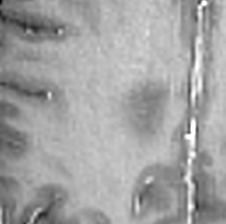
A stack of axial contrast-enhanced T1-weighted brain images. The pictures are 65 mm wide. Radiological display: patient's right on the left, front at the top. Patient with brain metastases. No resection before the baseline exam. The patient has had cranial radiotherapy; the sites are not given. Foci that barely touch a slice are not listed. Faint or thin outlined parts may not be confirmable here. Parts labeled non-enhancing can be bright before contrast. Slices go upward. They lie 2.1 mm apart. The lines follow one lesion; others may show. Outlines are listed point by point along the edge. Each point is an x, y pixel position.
Slice 1: the lesion has no outline here.
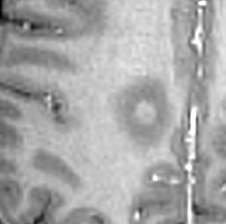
Slice 2: 8 × 7 mm, faint, outline 142,100 154,103 156,107 153,124 142,124 134,116 134,103.
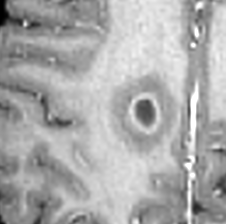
Slice 3: 13 × 11 mm, with a non-enhancing core, outline 136,92 154,92 161,101 164,123 160,132 139,134 130,125 129,103.
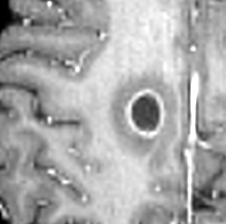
Slice 4: 15 × 13 mm, with a non-enhancing core, outline 140,90 155,90 164,97 164,130 155,139 140,139 124,118 124,104.
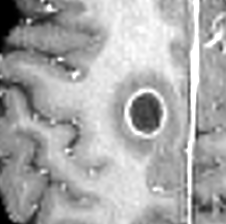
Slice 5: 16 × 14 mm, with a non-enhancing core, outline 143,85 153,85 160,90 171,108 171,118 155,139 147,139 145,135 135,139 124,123 124,104.
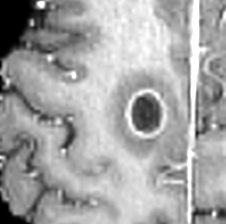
Slice 6: 15 × 13 mm, with a non-enhancing core, outline 135,90 155,90 166,100 169,117 155,139 135,139 124,123 124,104.
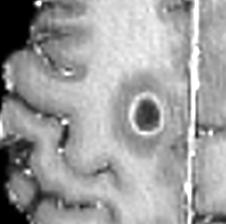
Slice 7: 14 × 11 mm, with a non-enhancing core, outline 141,92 160,95 166,108 164,130 153,139 133,133 129,123 129,103.
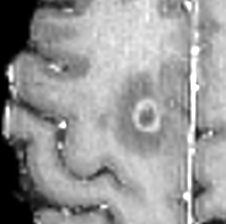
Slice 8: 12 × 10 mm, with a non-enhancing core, outline 142,95 161,103 164,118 160,132 142,134 134,131 132,110.
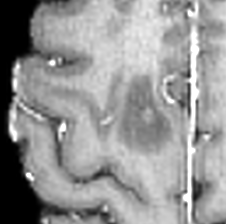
Slice 9: the lesion has no outline here.
The images show a centrally non-enhancing metastasis in the right frontoparietal region. It measures 16 × 14 mm in the axial plane and 15 mm in total height, with a volume of 1.6 mL. The non-enhancing core makes up 37% of its volume.